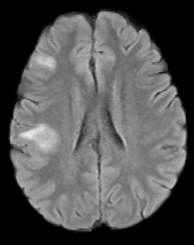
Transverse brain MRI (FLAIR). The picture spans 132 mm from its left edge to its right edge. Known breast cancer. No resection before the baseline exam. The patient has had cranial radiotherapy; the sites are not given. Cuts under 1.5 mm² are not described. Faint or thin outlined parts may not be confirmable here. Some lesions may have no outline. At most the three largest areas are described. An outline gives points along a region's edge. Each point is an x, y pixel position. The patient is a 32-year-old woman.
{"edema 1": "28 × 19 mm; outline (38, 124) (46, 124) (56, 129) (57, 134) (59, 135) (59, 142) (56, 147) (49, 152) (39, 150) (32, 142) (27, 142) (19, 137) (21, 132) (27, 131)", "edema 2": "16 × 10 mm in the right frontal lobe; outline (38, 55) (53, 57) (56, 60) (55, 69) (49, 69) (44, 66) (39, 66) (35, 62) (35, 56)"}